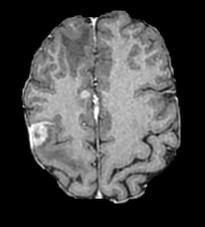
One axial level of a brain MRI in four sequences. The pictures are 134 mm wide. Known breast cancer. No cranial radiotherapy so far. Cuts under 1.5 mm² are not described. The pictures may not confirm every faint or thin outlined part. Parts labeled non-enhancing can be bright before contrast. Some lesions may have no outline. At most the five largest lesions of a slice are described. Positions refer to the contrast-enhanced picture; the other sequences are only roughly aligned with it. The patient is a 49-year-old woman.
Contrast-enhanced T1-weighted image.
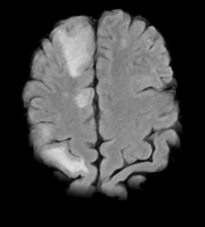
T2 FLAIR image.
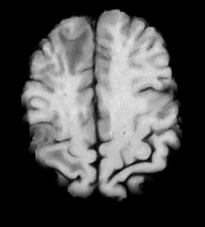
Pre-contrast T1-weighted image.
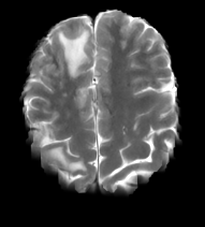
T2-weighted image.
- This slice shows two metastases.
- A metastasis, 18 × 14 mm, lies in the right frontal lobe. A small part of it does not enhance. Bright T2/FLAIR signal (edema) of 40 × 19 mm surrounds it.
- There is an enhancing lesion in the right frontal lobe, measuring 8 × 6 mm. Edema of 10 × 8 mm is outlined next to it on this slice.